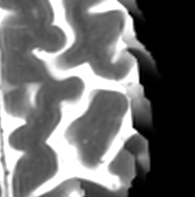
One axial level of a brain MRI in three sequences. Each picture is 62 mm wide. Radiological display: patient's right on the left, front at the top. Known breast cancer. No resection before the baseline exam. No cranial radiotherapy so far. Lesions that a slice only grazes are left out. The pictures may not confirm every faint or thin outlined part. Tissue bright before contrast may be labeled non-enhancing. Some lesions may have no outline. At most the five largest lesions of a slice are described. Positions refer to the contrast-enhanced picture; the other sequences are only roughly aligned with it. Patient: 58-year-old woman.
T2-weighted image.
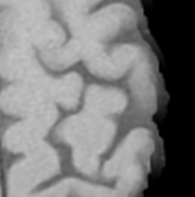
Pre-contrast T1-weighted image.
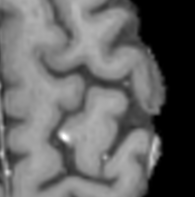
Contrast-enhanced T1-weighted image.
- An enhancing nodule in the left frontoparietal region measures 5 × 4 mm.